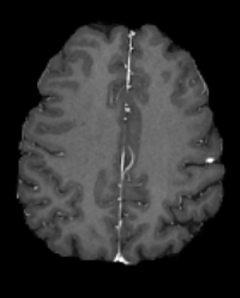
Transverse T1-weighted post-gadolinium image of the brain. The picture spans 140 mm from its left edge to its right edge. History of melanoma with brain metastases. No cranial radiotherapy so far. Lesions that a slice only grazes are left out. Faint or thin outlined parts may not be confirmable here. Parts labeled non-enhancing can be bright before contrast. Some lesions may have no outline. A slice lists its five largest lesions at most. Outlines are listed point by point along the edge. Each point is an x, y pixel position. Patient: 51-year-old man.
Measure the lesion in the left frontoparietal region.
About 6 × 4 mm.
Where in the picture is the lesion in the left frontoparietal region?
Outline 208,157 213,157 215,161 214,161 212,164 209,164 207,162 205,162.